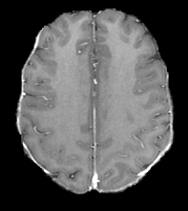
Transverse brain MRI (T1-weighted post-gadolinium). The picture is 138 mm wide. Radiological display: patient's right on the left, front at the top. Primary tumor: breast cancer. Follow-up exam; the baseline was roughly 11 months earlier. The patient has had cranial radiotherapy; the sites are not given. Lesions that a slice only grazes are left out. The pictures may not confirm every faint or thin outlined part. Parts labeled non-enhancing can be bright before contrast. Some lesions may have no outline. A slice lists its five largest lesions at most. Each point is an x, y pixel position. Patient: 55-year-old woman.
Two metastases lie at this level. There is a sheet-like enhancing lesion over the right cerebral hemisphere, measuring 82 mm long and up to 4 mm thick. Position: (36, 45). A plaque-like enhancing deposit over the left cerebral hemisphere measures 101 mm from end to end in two parts. In the picture: parts at (166, 147) and (165, 70).